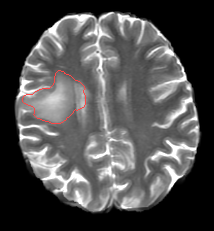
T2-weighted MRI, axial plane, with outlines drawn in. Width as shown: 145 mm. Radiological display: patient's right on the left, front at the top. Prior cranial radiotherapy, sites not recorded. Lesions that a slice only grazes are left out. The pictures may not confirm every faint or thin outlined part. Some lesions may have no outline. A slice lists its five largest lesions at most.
Red: edema.